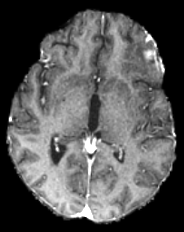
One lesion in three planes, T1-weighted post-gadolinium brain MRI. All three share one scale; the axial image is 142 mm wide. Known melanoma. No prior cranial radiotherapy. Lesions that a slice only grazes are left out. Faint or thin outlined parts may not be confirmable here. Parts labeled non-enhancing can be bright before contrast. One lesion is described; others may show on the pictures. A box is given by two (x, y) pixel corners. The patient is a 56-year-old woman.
Axial: 19 × 11 mm, box (143, 48)-(160, 70).
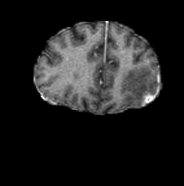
Coronal: 17 × 9 mm, box (141, 90)-(158, 105).
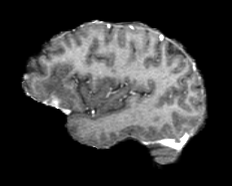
Sagittal: 14 × 11 mm, box (44, 91)-(62, 105).
{"lesion": "enhancing tissue at the cavity margin in the left frontal lobe", "size": "19 mm in the axial plane and 13 mm in height, 0.71 mL"}